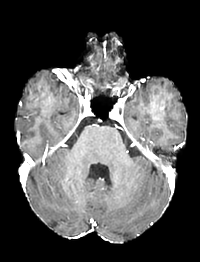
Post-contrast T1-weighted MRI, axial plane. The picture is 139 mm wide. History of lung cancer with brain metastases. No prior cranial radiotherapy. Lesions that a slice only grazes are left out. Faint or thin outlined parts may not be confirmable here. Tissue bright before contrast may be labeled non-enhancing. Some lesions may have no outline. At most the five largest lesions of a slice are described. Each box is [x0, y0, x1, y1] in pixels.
- This slice shows two metastases.
- There is a poorly enhancing lesion in the right cerebellar hemisphere, measuring 2 mm. In the picture: box [62, 222, 64, 224].
- In the left frontal lobe there is an enhancing lesion, 2 mm. Position: box [116, 61, 118, 63].